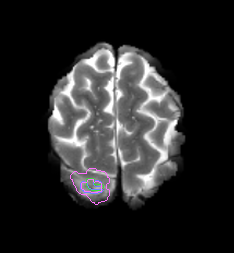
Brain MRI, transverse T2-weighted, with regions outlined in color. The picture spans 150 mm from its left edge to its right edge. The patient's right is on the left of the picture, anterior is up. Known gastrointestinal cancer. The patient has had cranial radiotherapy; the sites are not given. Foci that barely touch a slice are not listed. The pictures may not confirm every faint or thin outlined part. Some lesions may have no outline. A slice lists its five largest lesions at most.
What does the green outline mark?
A resection cavity of 12 × 7 mm lies in the right frontoparietal region.
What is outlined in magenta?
T2-bright signal (edema or treatment change), covering 2.7 cm² of this slice.
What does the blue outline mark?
Outlined tumor tissue over the right frontoparietal region measures 15 mm from end to end in two parts.